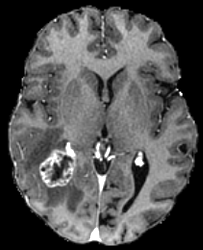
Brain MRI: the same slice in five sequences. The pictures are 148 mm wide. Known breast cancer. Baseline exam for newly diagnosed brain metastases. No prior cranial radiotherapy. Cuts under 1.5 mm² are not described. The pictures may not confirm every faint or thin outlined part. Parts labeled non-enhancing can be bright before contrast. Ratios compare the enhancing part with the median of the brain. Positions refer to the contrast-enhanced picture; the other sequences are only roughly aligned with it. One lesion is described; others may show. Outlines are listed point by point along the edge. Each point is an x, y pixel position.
Post-contrast T1-weighted image.
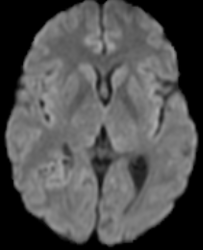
Diffusion-weighted image.
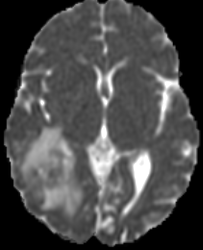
ADC map.
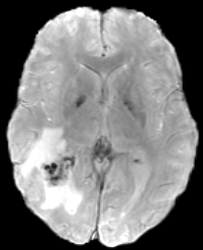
Susceptibility-weighted image.
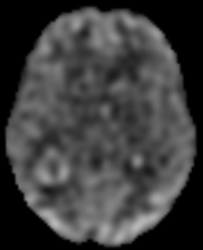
Arterial spin labeling perfusion image.
{"lesion": "ring-enhancing lesion in the right cerebral hemisphere, 32 × 28 mm, rim-enhancing; outline 52,149 68,151 74,157 77,155 77,166 66,186 47,187 39,175 39,164"}